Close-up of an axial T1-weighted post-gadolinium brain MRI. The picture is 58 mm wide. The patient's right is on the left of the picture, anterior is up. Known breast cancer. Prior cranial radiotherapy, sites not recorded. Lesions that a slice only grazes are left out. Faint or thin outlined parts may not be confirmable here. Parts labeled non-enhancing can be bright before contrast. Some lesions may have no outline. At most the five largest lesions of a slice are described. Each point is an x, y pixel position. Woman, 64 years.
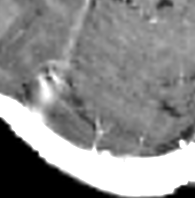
There is a surgical cavity near the tentorium on the right, 5 × 4 mm on this slice. Position: (72, 98).